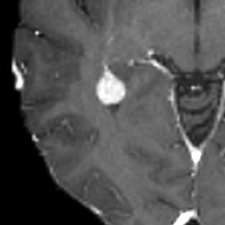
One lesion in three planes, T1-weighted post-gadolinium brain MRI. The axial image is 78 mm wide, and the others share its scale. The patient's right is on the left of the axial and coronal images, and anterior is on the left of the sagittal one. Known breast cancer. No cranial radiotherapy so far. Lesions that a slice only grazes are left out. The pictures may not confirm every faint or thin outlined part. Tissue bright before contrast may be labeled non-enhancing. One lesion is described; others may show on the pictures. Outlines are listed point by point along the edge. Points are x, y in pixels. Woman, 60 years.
Axial: 14 × 11 mm, outline 106,68 125,83 127,90 122,101 108,107 96,97 96,82.
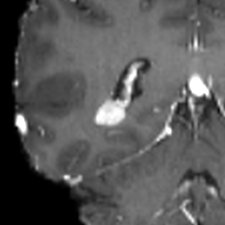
Coronal: 14 × 10 mm, outline 107,97 114,100 130,101 125,107 127,111 125,120 112,127 96,123 96,111.
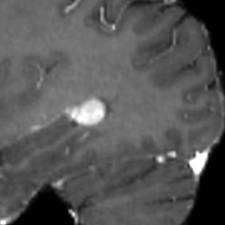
Sagittal: 13 × 11 mm, outline 90,96 100,98 107,116 98,125 81,127 69,113.
The images show an enhancing lesion in the right cerebral hemisphere. Overall size: 14 × 11 mm axially, 10 mm craniocaudally; volume 0.62 mL.